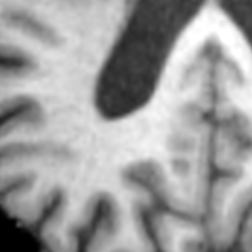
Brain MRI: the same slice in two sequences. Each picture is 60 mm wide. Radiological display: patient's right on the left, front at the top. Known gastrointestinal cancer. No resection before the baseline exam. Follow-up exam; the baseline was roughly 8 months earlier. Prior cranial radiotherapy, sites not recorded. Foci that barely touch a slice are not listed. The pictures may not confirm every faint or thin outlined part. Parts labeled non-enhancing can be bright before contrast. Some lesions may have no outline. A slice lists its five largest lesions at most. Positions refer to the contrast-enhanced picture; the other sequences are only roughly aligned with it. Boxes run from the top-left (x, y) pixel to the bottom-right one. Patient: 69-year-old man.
Pre-contrast T1-weighted image.
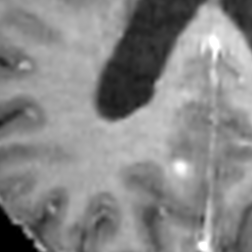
Post-contrast T1-weighted image.
Findings: There is an enhancing nodule in the right parietal lobe, measuring 6 × 5 mm. In the picture: box (171, 157) to (192, 181).
Impression: Enhancing metastasis in the right parietal lobe.